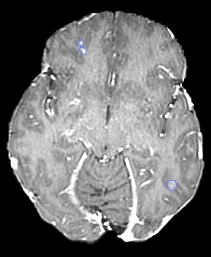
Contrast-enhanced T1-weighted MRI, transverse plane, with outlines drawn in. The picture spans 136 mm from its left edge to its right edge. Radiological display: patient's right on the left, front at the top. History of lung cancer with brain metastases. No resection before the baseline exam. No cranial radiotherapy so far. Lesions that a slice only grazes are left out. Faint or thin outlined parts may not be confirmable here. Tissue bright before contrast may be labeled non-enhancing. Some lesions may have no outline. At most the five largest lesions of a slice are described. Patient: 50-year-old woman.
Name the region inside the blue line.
An enhancing metastasis in the right frontal lobe measures 4 mm. A metastasis in the right frontal lobe measures 5 mm. A lesion, 6 × 6 mm, lies in the left temporal lobe. Its enhancement is faint at this level.